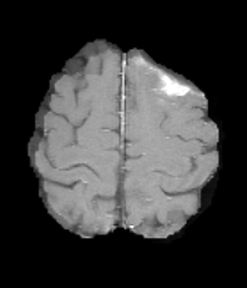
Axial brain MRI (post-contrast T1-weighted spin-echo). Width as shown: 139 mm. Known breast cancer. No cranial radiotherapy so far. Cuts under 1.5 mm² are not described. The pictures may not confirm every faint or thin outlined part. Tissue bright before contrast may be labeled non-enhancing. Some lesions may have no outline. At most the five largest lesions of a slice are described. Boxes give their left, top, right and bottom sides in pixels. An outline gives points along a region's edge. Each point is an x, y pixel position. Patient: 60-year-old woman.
Findings: Postoperative cavity in the left frontal lobe, 18 × 12 mm. Position: box left=158, top=71, right=188, bottom=96. In the left frontal lobe there is enhancing tissue at the cavity margin, 25 mm long and up to 6 mm thick. Its enhancement is faint at this level. Position: outline (157, 68) (161, 68) (163, 71) (163, 75) (158, 80) (160, 82) (160, 87) (164, 92) (175, 93) (177, 96) (179, 96) (185, 88) (195, 87) (188, 96) (176, 97) (174, 100) (154, 100) (154, 98) (151, 96) (151, 91) (156, 86).
Impression: Enhancing tissue at the cavity margin in the left frontal lobe.